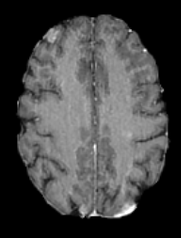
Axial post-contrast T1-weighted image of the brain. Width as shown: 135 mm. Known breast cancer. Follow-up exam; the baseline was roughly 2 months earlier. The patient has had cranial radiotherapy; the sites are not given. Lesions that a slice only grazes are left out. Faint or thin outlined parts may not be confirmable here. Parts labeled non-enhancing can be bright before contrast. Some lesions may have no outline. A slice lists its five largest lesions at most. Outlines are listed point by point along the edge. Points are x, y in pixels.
- There is an enhancing metastasis in the right frontal lobe, measuring 13 × 11 mm. Position: outline (50, 28) (60, 29) (60, 36) (58, 37) (59, 40) (57, 40) (55, 43) (50, 43) (45, 38) (45, 33) (49, 31).
- A metastasis in the right parieto-occipital region measures 8 × 6 mm. Position: outline (83, 205) (83, 207) (86, 208) (86, 210) (88, 211) (88, 213) (85, 215) (82, 215) (81, 212) (79, 211) (79, 208) (80, 208).
- There is a plaque-like enhancing deposit over the left parieto-occipital region, measuring 18 mm long and up to 7 mm thick. In the picture: outline (125, 204) (130, 205) (135, 204) (136, 209) (131, 214) (124, 217) (114, 217) (115, 214) (121, 211) (122, 208) (125, 207).
- A poorly enhancing lesion in the left frontoparietal region measures 9 × 5 mm. In the picture: outline (122, 130) (125, 130) (126, 134) (127, 132) (133, 133) (133, 135) (129, 138) (126, 138) (125, 135) (122, 136).